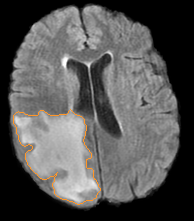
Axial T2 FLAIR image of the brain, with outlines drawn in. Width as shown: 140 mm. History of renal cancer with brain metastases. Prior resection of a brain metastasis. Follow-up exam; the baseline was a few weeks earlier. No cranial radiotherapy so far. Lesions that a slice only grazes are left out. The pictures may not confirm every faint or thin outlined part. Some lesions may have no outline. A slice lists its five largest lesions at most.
Orange: edema.